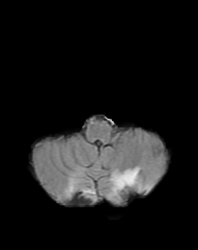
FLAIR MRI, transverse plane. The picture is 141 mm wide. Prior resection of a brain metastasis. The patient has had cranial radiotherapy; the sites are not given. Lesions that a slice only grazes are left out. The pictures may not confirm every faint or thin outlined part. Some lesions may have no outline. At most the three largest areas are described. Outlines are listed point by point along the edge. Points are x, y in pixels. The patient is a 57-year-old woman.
- The surgical cavity in the right posterior fossa is bordered by 33 × 22 mm of bright signal, edema or treatment change. Extent of the bright signal: outline (135, 167) (140, 168) (139, 175) (143, 181) (151, 183) (151, 189) (141, 192) (135, 189) (124, 190) (117, 197) (117, 202) (110, 200) (107, 193) (111, 174) (115, 170) (123, 172).
- A further patch of bright signal, 27 × 21 mm, borders the same cavity. Extent of the bright signal: outline (77, 167) (84, 169) (84, 178) (86, 180) (86, 184) (88, 187) (94, 188) (95, 195) (97, 197) (96, 200) (90, 195) (87, 195) (80, 190) (76, 191) (72, 195) (71, 198) (68, 198) (65, 195) (65, 189) (68, 186) (68, 179) (70, 176) (70, 173) (74, 172).